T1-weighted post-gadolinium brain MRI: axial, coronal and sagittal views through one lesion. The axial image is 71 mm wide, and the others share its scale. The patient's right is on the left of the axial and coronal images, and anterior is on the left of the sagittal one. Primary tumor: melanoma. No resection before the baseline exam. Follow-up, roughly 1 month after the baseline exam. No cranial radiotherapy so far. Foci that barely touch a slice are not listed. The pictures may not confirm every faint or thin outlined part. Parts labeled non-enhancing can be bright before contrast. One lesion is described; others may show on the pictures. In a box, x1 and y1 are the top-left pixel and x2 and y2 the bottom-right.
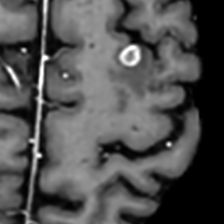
Axial: 8 × 8 mm, box x1=117 y1=44 x2=141 y2=68.
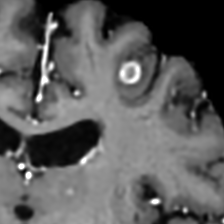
Coronal: 9 × 9 mm, box x1=117 y1=59 x2=141 y2=84.
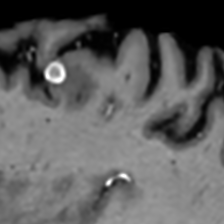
Sagittal: 8 × 8 mm, box x1=44 y1=59 x2=68 y2=84.
Findings: The images show an enhancing lesion in the left frontal lobe. It measures 8 × 8 mm in the axial plane and 8 mm in total height, with a volume of 0.25 mL. About 5% of the lesion does not enhance.